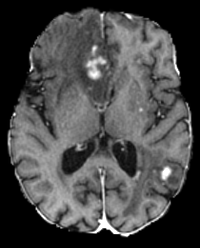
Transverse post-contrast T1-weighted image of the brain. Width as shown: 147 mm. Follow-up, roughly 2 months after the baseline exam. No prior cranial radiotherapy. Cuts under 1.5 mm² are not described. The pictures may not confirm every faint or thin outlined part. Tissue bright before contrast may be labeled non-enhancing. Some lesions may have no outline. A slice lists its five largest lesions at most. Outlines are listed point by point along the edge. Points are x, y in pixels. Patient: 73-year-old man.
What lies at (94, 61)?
In the right cerebral hemisphere there is a metastasis, 25 × 17 mm.
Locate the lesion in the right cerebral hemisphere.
Outline 92,46 97,46 98,47 97,54 101,55 107,60 107,64 99,68 102,77 99,78 98,80 92,80 89,78 88,72 85,68 85,62 88,59 88,55.